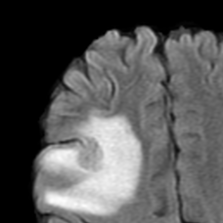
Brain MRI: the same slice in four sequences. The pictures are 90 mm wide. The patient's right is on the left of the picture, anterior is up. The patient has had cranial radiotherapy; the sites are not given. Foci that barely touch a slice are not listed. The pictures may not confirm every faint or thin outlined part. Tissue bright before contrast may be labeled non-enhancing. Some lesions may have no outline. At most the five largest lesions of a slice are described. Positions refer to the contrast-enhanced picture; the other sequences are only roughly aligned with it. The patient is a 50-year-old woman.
FLAIR image.
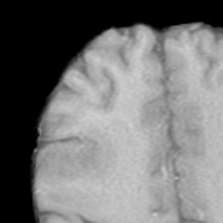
Unenhanced T1-weighted image.
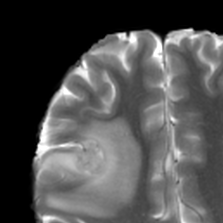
T2-weighted image.
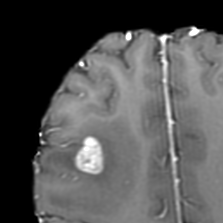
Post-contrast T1-weighted image.
{"lesion 1": "metastasis in the right frontal lobe, 17 × 13 mm, edema 48 × 39 mm"}